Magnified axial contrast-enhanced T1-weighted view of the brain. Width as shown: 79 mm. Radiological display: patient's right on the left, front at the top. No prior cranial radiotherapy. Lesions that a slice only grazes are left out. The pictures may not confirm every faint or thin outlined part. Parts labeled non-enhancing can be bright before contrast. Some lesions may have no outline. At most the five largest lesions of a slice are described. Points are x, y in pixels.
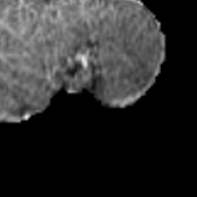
Findings: There is a surgical cavity in the left cerebellar hemisphere, 32 × 9 mm on this slice. Position: (77, 42).
Impression: Surgical cavity.